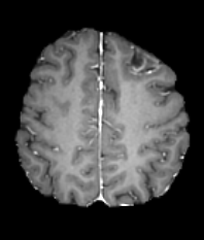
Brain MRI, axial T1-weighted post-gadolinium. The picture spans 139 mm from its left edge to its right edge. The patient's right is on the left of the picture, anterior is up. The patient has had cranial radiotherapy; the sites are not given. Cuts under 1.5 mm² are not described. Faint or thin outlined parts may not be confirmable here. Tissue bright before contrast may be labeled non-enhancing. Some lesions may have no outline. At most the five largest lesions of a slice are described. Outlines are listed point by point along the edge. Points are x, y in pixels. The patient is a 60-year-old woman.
Findings: A resection cavity of 20 × 18 mm lies in the left frontal lobe. Position: outline (137, 48) (145, 49) (149, 54) (159, 59) (158, 69) (155, 72) (139, 73) (136, 69) (131, 67) (131, 60).
Impression: Surgical cavity.